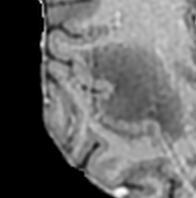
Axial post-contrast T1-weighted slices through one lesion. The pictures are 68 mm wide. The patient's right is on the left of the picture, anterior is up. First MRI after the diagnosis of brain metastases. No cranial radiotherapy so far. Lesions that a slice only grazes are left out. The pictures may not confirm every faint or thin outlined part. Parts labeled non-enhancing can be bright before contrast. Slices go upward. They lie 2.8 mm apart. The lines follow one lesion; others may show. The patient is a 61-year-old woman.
Slice 1: the lesion has no outline here.
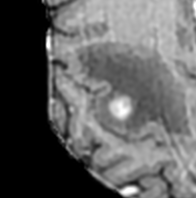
Slice 2: 11 × 10 mm.
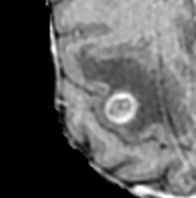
Slice 3: 13 × 13 mm, with a non-enhancing core.
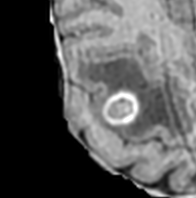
Slice 4: 16 × 14 mm, with a non-enhancing core.
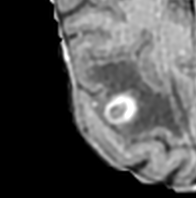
Slice 5: 14 × 13 mm, with a non-enhancing core.
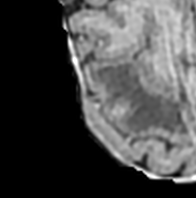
Slice 6: 5 × 5 mm.
- There is a metastatic lesion in the right frontoparietal region.
- Overall size: 16 × 14 mm axially, 13 mm craniocaudally; volume 1.4 mL.
- About 19% of the lesion does not enhance.